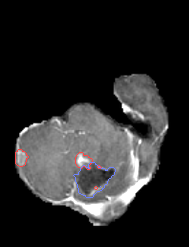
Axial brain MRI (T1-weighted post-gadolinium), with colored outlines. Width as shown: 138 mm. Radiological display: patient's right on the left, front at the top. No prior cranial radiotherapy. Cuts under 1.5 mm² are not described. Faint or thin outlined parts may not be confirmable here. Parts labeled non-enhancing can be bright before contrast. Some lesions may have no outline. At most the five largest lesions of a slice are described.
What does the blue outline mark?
A resection cavity of 31 × 22 mm lies in the left cerebellar hemisphere.
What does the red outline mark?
There is a metastasis in the right cerebellar hemisphere, measuring 12 × 10 mm. Enhancement along the surgical cavity, 14 × 12 mm, lies in the left medial cerebellum. There is enhancement along the surgical cavity in the left cerebellar hemisphere, measuring 2 mm. There is enhancement along the surgical cavity in the left cerebellar hemisphere, measuring 2 mm. It is faint on this slice.